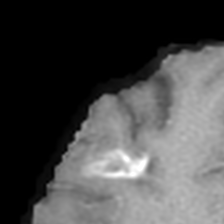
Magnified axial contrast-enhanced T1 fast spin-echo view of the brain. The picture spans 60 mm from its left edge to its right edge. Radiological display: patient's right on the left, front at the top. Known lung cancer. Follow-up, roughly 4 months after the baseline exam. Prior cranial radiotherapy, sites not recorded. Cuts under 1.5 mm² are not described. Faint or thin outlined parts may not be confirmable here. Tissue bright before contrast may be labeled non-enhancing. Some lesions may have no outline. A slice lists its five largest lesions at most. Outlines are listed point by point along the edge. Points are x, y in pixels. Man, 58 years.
{"cavity": "in the right frontal lobe, 8 × 5 mm; outline (114, 156) (122, 156) (132, 172) (104, 174) (104, 163)", "lesion 1": "enhancement along the surgical cavity in the right frontal lobe, 18 mm long and up to 5 mm thick; outline (101, 148) (127, 149) (142, 160) (148, 158) (149, 170) (140, 181) (100, 181) (83, 166), except outline (117, 157) (130, 165) (129, 173) (106, 173) (103, 170) (106, 163)"}